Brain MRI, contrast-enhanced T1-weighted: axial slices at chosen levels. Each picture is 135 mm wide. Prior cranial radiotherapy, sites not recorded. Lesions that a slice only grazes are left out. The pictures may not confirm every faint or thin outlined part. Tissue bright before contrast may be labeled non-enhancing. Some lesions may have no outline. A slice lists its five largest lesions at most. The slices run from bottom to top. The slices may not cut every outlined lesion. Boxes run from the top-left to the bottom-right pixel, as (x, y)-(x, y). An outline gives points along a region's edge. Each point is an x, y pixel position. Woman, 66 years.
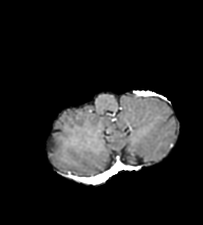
Slice 1: No lesion marked on this slice.
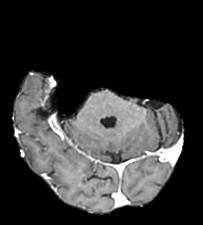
Slice 2: No metastasis is outlined at this level.
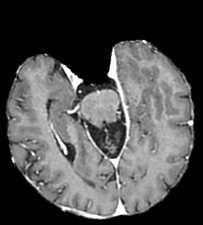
Slice 3: No metastasis is outlined at this level.
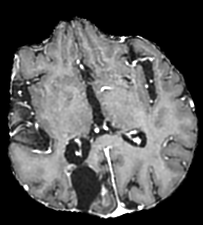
Slice 4: Enhancing tissue at the cavity margin in the right parieto-occipital region, 37 × 11 mm in two parts, parts at box (64, 164)-(73, 178) and box (101, 187)-(108, 206); surgical cavity in the right parieto-occipital region, 36 × 26 mm; box (68, 163)-(107, 216).
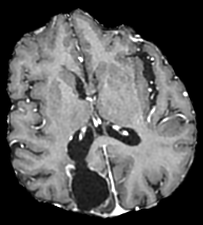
Slice 5: Enhancement along the surgical cavity in the right parieto-occipital region, 19 × 12 mm in two parts, parts at box (65, 164)-(75, 181) and box (91, 168)-(93, 170); surgical cavity in the right parieto-occipital region, 38 × 28 mm; box (69, 160)-(111, 216).
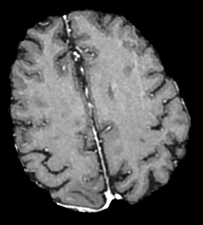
Slice 6: No metastasis recorded here.
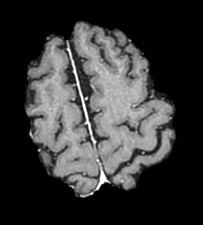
Slice 7: No metastasis recorded here.
{"cavity": "in the right parieto-occipital region, 38 × 28 mm, with 1.9 mL of enhancing tissue at its margin"}